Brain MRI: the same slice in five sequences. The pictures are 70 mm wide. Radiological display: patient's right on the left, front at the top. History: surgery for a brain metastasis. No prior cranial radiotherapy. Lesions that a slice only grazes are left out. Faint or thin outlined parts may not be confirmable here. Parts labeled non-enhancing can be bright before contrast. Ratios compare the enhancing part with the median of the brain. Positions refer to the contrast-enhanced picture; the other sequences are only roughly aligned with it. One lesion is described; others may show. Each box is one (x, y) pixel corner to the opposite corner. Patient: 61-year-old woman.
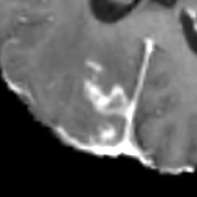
Contrast-enhanced T1-weighted image.
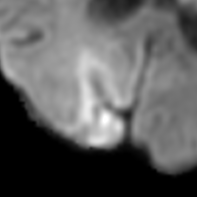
Diffusion-weighted image.
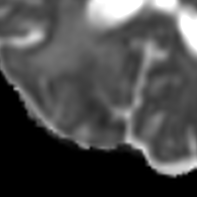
ADC map.
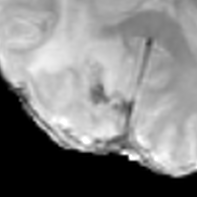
Susceptibility-weighted image.
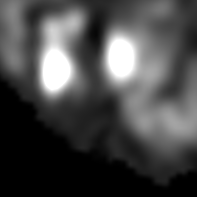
ASL perfusion image.
Findings: In the right parieto-occipital region there is enhancement along the surgical cavity, 33 × 19 mm in two parts. Location in the picture: parts at box (84, 60) to (131, 121) and box (90, 128) to (120, 147). The ADC of the enhancing part is about 1.1 times that of brain. The ASL signal of the enhancing part is about 0.6 times that of brain.